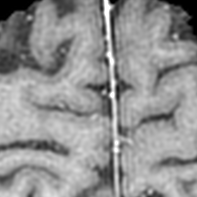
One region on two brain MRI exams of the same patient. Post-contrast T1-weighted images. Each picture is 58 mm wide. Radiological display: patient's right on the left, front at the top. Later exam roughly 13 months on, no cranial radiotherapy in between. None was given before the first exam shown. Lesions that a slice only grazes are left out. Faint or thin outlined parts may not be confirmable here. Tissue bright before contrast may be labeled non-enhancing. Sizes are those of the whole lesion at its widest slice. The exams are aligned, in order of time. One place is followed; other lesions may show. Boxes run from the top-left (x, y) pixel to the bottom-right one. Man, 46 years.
First exam: no lesion outlined at this place.
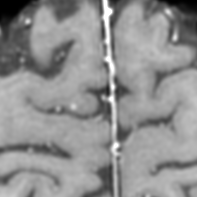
Second exam: 3 mm, 0.009 mL, box (69, 104) to (77, 110).
The images follow a lesion in the right frontoparietal region. On the second exam, it is new, measuring 3 mm.